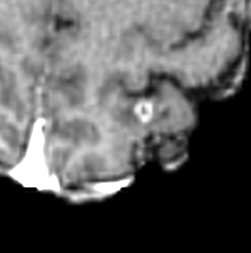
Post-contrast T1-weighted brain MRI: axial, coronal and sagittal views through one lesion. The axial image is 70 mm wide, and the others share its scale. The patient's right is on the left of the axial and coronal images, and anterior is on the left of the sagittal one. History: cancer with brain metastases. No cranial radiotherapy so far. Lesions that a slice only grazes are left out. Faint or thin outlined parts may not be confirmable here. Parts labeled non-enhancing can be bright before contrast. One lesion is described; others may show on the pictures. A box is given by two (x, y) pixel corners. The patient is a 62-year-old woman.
Axial: 7 × 6 mm, box (134, 99)-(152, 122).
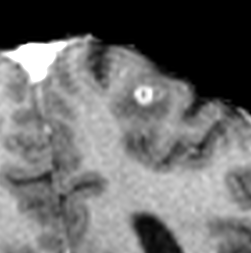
Coronal: 7 × 6 mm, box (134, 84)-(152, 107).
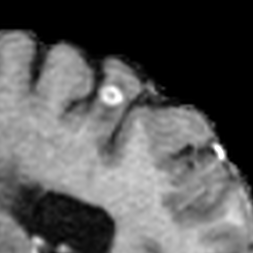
Sagittal: 8 × 7 mm, box (99, 84)-(122, 107).
Findings: There is an enhancing metastasis in the left parietal lobe. Overall size: 7 × 6 mm axially, 6 mm craniocaudally; volume 0.12 mL.